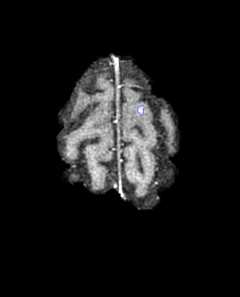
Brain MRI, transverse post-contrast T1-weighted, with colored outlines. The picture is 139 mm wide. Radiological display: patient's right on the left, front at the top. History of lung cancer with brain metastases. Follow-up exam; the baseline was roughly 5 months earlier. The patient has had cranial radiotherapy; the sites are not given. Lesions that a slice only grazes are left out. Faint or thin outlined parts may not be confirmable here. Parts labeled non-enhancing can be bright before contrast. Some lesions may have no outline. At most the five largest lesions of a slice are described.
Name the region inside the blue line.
An enhancing lesion, 5 × 3 mm, lies in the left frontal lobe.